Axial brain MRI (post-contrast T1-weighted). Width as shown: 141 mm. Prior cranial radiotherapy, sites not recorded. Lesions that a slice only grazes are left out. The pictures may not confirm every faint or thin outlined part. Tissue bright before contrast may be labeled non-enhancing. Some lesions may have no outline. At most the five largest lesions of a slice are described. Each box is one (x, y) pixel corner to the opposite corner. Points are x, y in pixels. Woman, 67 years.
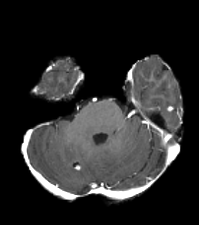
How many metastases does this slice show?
Two: 7 × 5 mm in the right cerebellar hemisphere and 6 × 5 mm in the left temporal lobe.
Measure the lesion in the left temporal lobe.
About 6 × 5 mm.